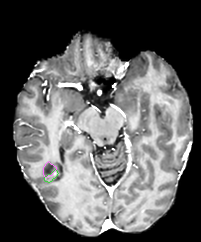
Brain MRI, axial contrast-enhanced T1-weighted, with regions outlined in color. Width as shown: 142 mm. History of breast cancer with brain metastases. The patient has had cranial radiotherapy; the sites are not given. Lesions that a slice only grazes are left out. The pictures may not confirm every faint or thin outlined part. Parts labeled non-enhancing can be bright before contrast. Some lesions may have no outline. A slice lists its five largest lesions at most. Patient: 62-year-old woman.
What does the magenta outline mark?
Postoperative cavity in the right temporal lobe, 11 × 9 mm.
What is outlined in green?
Enhancement along the surgical cavity in the right temporal lobe measures 11 × 5 mm.